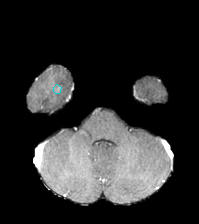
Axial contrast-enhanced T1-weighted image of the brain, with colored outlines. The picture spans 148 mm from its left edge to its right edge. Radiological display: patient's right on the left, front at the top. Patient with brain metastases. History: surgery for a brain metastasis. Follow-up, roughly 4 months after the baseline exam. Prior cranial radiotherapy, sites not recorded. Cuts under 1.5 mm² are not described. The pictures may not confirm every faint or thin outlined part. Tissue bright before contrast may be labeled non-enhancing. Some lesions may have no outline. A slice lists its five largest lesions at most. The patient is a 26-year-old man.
Cyan: tumor.
Findings: There is a poorly enhancing lesion in the right temporal lobe, measuring 6 × 6 mm.